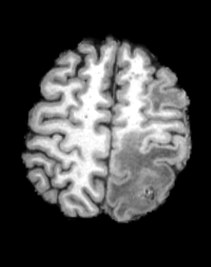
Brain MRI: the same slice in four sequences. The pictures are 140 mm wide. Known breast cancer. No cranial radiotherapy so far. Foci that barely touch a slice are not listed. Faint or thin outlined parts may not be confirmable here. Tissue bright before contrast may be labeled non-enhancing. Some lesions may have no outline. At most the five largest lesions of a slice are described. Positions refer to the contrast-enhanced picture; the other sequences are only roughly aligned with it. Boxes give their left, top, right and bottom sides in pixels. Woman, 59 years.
Unenhanced T1-weighted image.
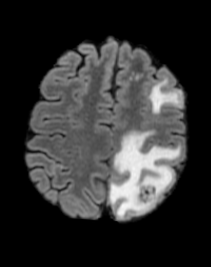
FLAIR image.
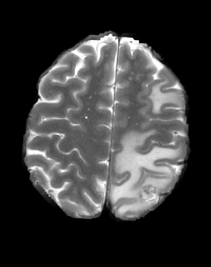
T2-weighted image.
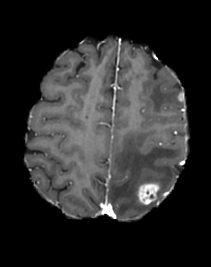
Post-contrast T1-weighted image.
Two lesions are outlined on this slice. A metastatic lesion, 18 × 15 mm, lies in the left parietal lobe. It is partly non-enhancing. Bright T2/FLAIR signal (edema) of 64 × 47 mm surrounds it. In the picture: box left=137, top=182, right=160, bottom=205. An enhancing nodule, 7 × 6 mm, lies in the left frontal lobe. Surrounding edema measures 26 × 24 mm on this slice. Position: box left=177, top=92, right=185, bottom=102.